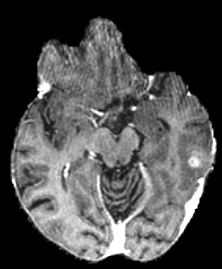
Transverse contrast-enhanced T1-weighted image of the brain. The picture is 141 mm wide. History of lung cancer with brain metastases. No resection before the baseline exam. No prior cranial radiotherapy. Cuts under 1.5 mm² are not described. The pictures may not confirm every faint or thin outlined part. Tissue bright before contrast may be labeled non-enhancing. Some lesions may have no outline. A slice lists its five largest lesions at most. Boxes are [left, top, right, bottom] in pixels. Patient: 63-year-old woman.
{"lesion 1": "enhancing nodule in the left temporal lobe, 9 × 7 mm; box [188, 157, 201, 168]"}